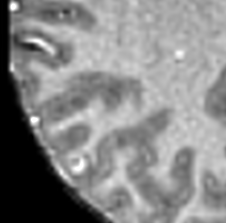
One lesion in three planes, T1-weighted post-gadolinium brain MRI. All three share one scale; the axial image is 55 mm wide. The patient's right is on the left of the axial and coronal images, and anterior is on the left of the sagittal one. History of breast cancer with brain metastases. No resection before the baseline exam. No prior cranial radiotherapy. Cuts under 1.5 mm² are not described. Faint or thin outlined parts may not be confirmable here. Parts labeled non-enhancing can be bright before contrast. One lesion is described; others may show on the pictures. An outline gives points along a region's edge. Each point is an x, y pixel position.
Axial: 7 × 6 mm, outline 71,149 78,149 89,160 89,168 81,176 69,175 68,169 63,166 63,156.
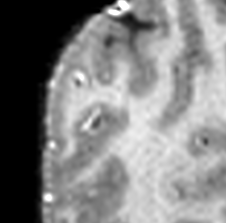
Coronal: 7 × 5 mm, outline 76,71 89,76 87,89 70,89 63,82 64,77 71,77.
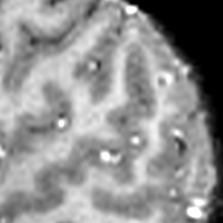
Sagittal: 7 × 6 mm, outline 157,70 175,72 177,87 151,90 148,77.
The images show an enhancing nodule in the right parietal lobe. It measures 7 × 6 mm in the axial plane and 4 mm in total height, with a volume of 0.09 mL.